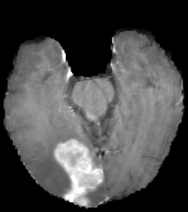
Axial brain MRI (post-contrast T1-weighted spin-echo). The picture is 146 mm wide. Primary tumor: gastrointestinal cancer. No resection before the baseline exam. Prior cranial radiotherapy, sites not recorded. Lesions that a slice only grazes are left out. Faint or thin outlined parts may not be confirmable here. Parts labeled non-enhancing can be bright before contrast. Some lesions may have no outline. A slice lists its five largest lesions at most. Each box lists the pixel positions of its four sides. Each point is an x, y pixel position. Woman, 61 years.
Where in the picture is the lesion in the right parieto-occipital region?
Box left=55, top=138, right=104, bottom=203.
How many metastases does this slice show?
One: 52 × 37 mm in the right parieto-occipital region.
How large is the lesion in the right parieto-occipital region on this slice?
About 52 × 37 mm.